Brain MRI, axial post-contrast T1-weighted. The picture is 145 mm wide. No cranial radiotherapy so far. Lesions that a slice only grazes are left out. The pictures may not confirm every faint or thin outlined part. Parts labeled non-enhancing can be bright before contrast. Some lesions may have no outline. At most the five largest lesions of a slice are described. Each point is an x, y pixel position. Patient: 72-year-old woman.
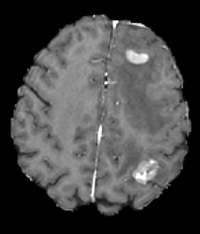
{"lesions on this slice": 2, "lesion 1": "enhancing lesion in the left frontal lobe, 18 × 12 mm; (136, 58)", "lesion 2": "enhancing lesion in the left parietal lobe, 21 × 16 mm, small non-enhancing parts; (146, 170)"}